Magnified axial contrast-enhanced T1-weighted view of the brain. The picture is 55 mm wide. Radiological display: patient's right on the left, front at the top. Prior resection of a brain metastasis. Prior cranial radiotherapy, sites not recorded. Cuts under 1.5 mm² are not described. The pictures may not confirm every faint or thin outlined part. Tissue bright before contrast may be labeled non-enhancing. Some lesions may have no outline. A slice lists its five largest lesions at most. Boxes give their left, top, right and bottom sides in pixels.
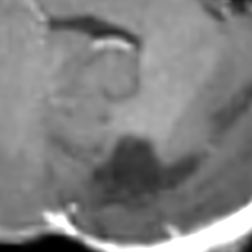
{"cavity": "in the left cerebellar hemisphere, 24 × 13 mm; box left=94, top=139, right=200, bottom=194"}